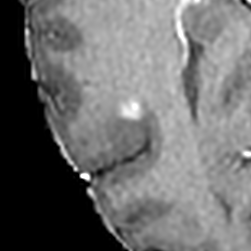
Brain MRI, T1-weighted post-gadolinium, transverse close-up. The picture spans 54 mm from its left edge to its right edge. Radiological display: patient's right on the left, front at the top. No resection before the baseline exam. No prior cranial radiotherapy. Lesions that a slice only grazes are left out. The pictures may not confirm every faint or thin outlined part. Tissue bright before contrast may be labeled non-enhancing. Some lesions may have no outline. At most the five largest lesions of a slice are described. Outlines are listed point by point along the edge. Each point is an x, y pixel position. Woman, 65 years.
In the right temporal lobe there is an enhancing lesion, 6 × 5 mm. Position: outline (130, 99) (142, 101) (142, 115) (138, 120) (118, 114) (120, 106).